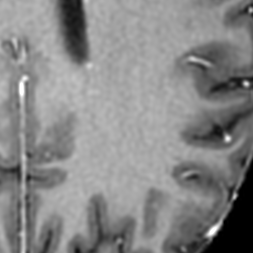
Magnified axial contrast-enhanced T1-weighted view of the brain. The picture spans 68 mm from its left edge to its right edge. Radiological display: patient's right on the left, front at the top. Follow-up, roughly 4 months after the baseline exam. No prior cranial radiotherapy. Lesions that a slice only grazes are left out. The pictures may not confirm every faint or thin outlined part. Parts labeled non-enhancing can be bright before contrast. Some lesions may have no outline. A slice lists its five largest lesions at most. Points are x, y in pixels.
There is a faint lesion in the left cerebral hemisphere, measuring 2 mm. Location in the picture: (89, 66).